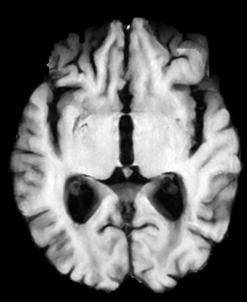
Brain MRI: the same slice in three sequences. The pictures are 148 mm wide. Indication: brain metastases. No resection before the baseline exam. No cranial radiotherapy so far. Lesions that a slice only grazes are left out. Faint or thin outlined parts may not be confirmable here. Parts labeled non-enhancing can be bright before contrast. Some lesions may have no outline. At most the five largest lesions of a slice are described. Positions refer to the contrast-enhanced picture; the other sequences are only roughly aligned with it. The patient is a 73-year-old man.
Unenhanced T1-weighted image.
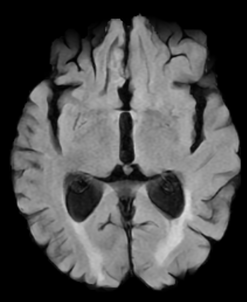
FLAIR image.
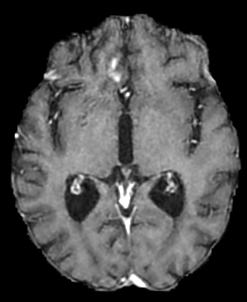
Post-contrast T1-weighted image.
{"lesion 1": "enhancing lesion in the right cerebral hemisphere, 16 × 9 mm, edema 4 mm beside it"}